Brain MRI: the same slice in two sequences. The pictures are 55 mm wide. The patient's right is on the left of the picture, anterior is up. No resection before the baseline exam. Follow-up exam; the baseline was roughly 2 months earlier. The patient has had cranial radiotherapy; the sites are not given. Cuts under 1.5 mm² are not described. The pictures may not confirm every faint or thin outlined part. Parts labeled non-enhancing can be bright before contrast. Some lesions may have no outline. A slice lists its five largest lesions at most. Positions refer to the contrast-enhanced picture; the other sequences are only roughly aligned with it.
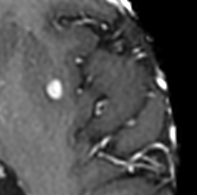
Contrast-enhanced T1-weighted image.
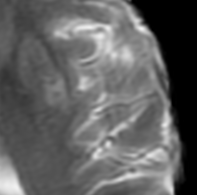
T2-weighted image.
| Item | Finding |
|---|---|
| Lesion 1 | enhancing nodule in the left deep gray matter, 7 × 5 mm, edema 10 × 7 mm |